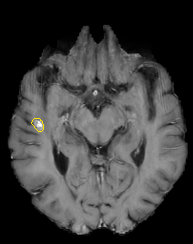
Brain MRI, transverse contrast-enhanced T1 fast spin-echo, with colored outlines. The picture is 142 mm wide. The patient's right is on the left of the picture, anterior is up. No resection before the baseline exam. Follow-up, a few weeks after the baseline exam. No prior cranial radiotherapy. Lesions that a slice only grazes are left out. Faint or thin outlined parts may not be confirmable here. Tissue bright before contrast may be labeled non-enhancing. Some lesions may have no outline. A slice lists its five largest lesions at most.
Yellow: tumor.
An enhancing lesion in the right temporal lobe measures 10 × 7 mm.